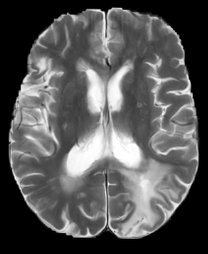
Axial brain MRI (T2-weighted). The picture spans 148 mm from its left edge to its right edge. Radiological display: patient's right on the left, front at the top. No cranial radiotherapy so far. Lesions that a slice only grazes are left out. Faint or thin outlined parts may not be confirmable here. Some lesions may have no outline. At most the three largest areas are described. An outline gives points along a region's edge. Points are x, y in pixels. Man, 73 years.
Findings: Bright signal of 20 × 18 mm, in keeping with edema, lies around a 2 mm lesion in the left temporoparietal region. Extent of the bright signal: outline 159,161 171,164 175,184 160,186 156,189 151,177 159,173. Edema of 13 × 11 mm is seen at this level, with no outlined lesion in it. Extent of the bright signal: outline 80,55 84,55 89,58 94,65 89,66 83,70 78,69 76,67 76,61. Edema of 10 × 6 mm is seen at this level, with no outlined lesion in it. Extent of the bright signal: outline 91,47 95,48 97,51 101,54 100,58 97,58 95,56 92,56 92,55 90,54 90,48.
Impression: Perilesional edema.